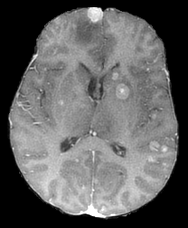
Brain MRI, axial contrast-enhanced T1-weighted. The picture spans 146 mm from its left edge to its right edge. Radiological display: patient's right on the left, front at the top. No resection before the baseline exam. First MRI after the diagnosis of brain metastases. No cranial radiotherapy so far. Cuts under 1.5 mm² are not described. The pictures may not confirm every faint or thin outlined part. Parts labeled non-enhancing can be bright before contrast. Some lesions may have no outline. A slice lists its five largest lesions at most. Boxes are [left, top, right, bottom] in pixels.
{"lesion 1": "metastatic lesion in the right frontal lobe, 13 × 11 mm; box [87, 7, 101, 24]", "lesion 2": "poorly enhancing lesion in the left parieto-occipital region, 6 × 4 mm; box [99, 207, 106, 212]", "lesion 3": "metastasis in the left deep gray matter, 23 × 11 mm in two parts, small non-enhancing parts; parts at box [112, 72, 118, 81] and box [117, 83, 129, 100]", "lesion 4": "poorly enhancing lesion in the left temporoparietal region, 6 × 5 mm; box [148, 155, 155, 162]", "lesion 5": "enhancing lesion in the left temporoparietal region, 15 × 8 mm in two parts; parts at box [149, 141, 160, 151] and box [161, 145, 168, 152]"}